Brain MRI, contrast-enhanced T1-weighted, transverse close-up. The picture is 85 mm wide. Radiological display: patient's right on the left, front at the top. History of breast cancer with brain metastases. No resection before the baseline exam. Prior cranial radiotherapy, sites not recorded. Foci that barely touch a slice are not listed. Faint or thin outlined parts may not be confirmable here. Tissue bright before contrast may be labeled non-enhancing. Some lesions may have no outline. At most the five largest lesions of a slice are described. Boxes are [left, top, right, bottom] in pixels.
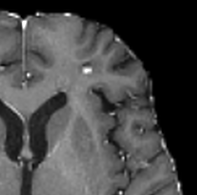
{"lesion 1": "enhancing nodule in the left frontal lobe, 5 × 5 mm; box [82, 66, 92, 74]"}